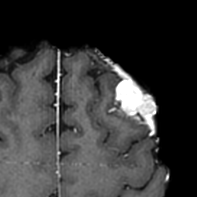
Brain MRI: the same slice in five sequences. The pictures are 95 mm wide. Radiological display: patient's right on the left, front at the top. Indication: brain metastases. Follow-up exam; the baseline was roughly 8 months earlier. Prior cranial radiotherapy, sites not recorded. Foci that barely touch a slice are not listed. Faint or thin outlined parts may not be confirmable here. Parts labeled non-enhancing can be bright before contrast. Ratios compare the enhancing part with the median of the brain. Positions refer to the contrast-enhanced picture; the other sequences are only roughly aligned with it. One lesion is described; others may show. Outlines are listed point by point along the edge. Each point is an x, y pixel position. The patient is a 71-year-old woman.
T1-weighted post-gadolinium image.
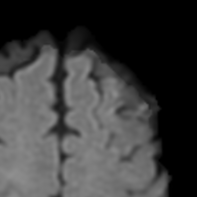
Diffusion-weighted image.
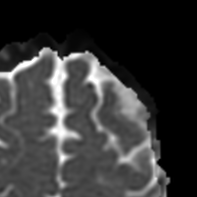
ADC map.
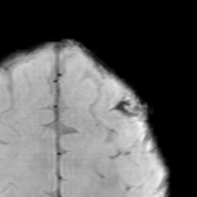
Susceptibility-weighted image.
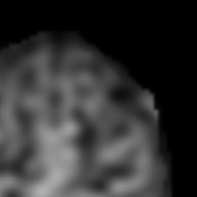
ASL perfusion image.
{"lesion": "metastasis in the left frontal lobe, 44 × 21 mm; outline 105,59 120,68 144,94 149,94 152,97 156,105 156,114 153,117 155,124 155,135 152,137 150,130 142,125 139,120 131,117 125,118 116,111 110,111 114,107 115,89 122,80 107,65", "ADC": "ratio 1.8", "perfusion": "ratio 0.6"}